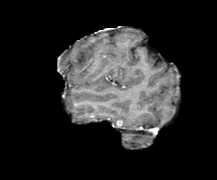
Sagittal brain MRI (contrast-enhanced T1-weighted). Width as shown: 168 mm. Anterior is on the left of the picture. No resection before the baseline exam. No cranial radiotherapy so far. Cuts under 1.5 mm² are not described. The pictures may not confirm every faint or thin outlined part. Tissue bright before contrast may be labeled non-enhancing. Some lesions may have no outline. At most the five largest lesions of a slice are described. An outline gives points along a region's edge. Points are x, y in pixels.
{"lesion 1": "enhancing metastasis in the left temporal lobe, 7 × 6 mm; outline 117,120 123,120 124,123 120,128 116,125"}